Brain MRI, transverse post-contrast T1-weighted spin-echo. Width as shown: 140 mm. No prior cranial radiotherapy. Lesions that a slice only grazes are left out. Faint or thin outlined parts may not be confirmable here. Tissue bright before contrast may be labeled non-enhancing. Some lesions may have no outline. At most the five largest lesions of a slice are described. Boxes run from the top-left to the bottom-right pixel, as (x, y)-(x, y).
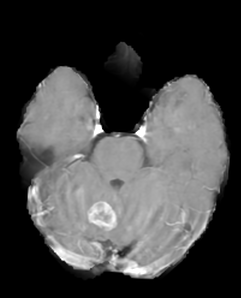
In the right cerebellar hemisphere there is a metastasis, 20 × 17 mm. Its center does not enhance. Position: box (88, 202)-(117, 231). There is a faint lesion in the left medial cerebellum, measuring 5 mm. In the picture: box (125, 226)-(133, 233).